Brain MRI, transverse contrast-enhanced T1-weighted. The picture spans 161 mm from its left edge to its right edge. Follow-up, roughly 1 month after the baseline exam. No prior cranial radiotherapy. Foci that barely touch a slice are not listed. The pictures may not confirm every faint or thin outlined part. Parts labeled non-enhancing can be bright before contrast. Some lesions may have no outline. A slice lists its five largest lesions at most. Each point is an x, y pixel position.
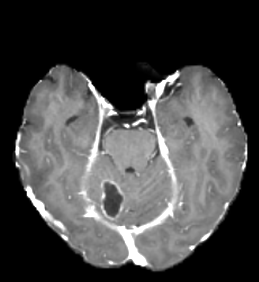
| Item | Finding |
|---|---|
| Cavity | in the right cerebellar hemisphere, 29 × 16 mm; (112, 199) |